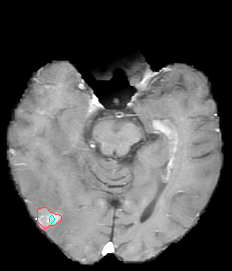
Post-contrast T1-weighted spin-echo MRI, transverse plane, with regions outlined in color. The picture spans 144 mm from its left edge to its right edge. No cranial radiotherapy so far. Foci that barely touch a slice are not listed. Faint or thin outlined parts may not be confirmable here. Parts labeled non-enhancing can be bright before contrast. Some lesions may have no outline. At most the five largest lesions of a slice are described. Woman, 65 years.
Red: tumor; cyan: non-enhancing core.
A metastatic lesion, 16 × 12 mm, lies near the tentorium on the right. It is partly non-enhancing.